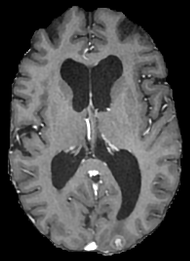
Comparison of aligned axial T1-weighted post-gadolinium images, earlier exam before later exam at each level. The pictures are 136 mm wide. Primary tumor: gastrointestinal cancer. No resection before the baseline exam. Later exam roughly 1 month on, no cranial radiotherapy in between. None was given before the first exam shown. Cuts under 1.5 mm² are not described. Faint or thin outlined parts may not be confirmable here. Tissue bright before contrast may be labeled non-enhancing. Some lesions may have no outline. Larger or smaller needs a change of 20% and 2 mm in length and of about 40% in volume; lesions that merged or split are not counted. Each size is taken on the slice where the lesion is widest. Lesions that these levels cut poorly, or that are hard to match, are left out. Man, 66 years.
Level 1, earlier: lesion in the left occipital lobe, 13 mm, faint.
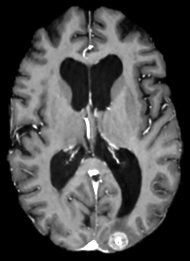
Level 1, later: the lesion in the left occipital lobe has grown from 13 to 16 mm.
- Outlined metastases on the whole exam: one earlier, one now.
- Their total volume went from 0.75 to 1.6 mL.
- Among the lesions described: one larger.